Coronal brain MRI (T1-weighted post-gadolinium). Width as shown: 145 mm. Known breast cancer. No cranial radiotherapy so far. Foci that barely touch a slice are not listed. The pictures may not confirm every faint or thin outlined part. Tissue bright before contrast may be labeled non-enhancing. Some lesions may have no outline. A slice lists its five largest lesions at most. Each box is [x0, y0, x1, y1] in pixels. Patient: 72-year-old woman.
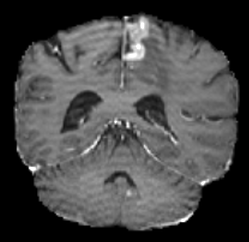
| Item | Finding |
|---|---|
| Lesion 1 | faint lesion in the right cerebellar hemisphere, 5 × 3 mm; box [77, 212, 82, 221] |
| Lesion 2 | faint lesion in the right cerebral hemisphere, 4 mm; box [97, 127, 104, 131] |
| Lesion 3 | metastasis in the left frontoparietal region, 29 × 17 mm; box [125, 14, 155, 61] |
| Lesion 4 | enhancing lesion in the cerebellum near the midline, 5 mm; box [126, 190, 132, 197] |